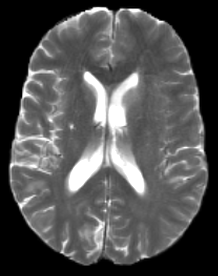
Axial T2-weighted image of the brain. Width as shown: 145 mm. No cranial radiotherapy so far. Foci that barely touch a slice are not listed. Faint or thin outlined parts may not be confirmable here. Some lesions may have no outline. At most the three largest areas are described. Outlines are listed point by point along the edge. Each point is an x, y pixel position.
{"edema 1": "21 × 13 mm; outline 139,78 141,78 141,101 134,99 131,102 121,103 121,96 123,92 131,88 134,88 137,85", "edema 2": "14 × 7 mm in the right temporoparietal region; outline 32,182 43,182 45,183 45,186 42,189 37,189 36,187 35,192 26,192 26,186"}